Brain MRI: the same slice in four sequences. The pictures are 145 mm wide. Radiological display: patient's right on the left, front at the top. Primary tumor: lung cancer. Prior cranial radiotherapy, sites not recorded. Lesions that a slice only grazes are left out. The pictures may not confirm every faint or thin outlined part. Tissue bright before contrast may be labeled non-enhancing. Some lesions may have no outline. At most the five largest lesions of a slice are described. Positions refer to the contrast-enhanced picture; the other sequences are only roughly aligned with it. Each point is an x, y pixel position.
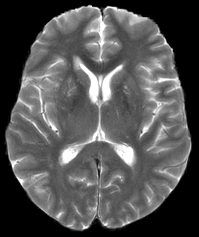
T2-weighted image.
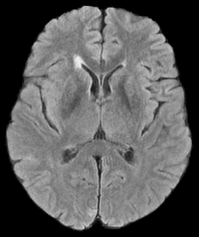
FLAIR image.
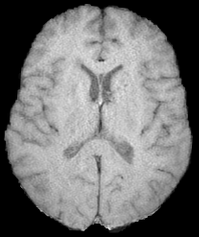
Unenhanced T1-weighted image.
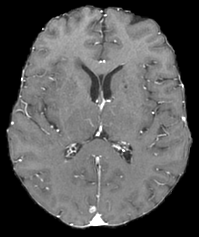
Contrast-enhanced T1-weighted image.
Findings: An enhancing lesion in the paramedian occipital region measures 7 × 6 mm. In the picture: (92, 209).
Impression: Enhancing nodule in the paramedian occipital region.